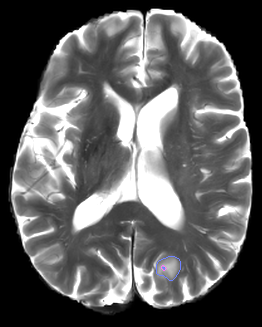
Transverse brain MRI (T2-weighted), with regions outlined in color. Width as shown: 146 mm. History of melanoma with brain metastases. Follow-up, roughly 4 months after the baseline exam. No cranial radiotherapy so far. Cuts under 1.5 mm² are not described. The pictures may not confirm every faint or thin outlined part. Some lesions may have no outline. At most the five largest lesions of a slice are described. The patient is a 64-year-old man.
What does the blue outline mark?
Edema, covering 1.2 cm² of this slice.
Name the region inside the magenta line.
A metastasis, 3 mm, lies in the left parieto-occipital region.